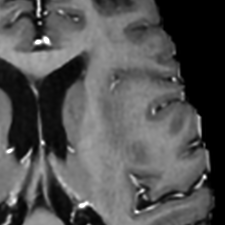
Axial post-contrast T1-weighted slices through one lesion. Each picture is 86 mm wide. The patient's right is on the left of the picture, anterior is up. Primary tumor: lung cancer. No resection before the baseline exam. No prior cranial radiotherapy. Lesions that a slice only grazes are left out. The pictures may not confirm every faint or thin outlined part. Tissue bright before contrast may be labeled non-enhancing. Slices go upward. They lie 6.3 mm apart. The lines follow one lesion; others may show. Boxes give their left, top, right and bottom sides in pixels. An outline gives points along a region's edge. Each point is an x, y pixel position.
Slice 1: the lesion has no outline here.
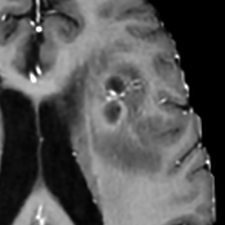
Slice 2: 25 × 16 mm, with a non-enhancing core, box left=89, top=70, right=135, bottom=133.
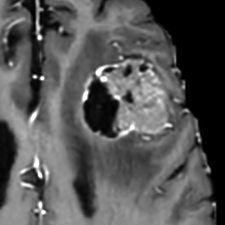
Slice 3: 37 × 37 mm, with a non-enhancing core, box left=78, top=58, right=169, bottom=144.
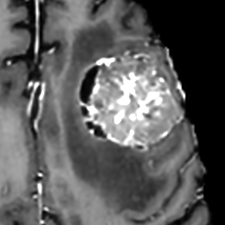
Slice 4: 45 × 42 mm in three parts, parts at box left=74, top=52, right=181, bottom=151 and outline (167, 50) (169, 50) (169, 56) (172, 59) (175, 65) (174, 69) (171, 68) (171, 66) (167, 59) and outline (176, 82) (180, 82) (182, 89) (185, 92) (185, 99) (176, 88).
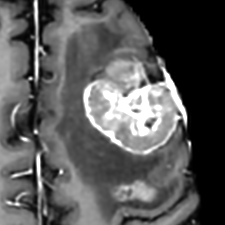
Slice 5: 42 × 39 mm, box left=83, top=58, right=187, bottom=155.
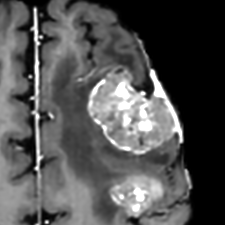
Slice 6: 41 × 33 mm, box left=87, top=69, right=184, bottom=155.
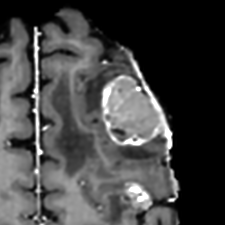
Slice 7: 60 × 24 mm in two parts, parts at box left=101, top=50, right=173, bottom=162 and box left=171, top=170, right=180, bottom=196.
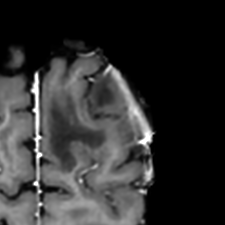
Slice 8: 44 × 8 mm in two parts, parts at outline (116, 70) (119, 70) (125, 78) (129, 89) (153, 128) (154, 134) (150, 146) (150, 154) (147, 154) (147, 136) (136, 116) (134, 107) (131, 105) (129, 98) (120, 87) (120, 82) (116, 77) and box left=147, top=157, right=153, bottom=178.
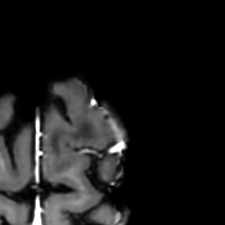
Slice 9: 10 × 4 mm, outline (109, 118) (112, 118) (116, 122) (117, 126) (120, 128) (120, 131) (124, 134) (124, 140) (119, 143) (116, 139) (116, 136) (113, 134) (113, 130) (109, 123).
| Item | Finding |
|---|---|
| Lesion | enhancing metastasis in the left frontal lobe |
| Size | 60 × 24 mm axial, 51 mm high, 30 mL |
| Non-enhancing core | 11% |